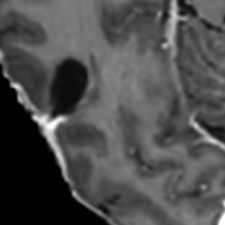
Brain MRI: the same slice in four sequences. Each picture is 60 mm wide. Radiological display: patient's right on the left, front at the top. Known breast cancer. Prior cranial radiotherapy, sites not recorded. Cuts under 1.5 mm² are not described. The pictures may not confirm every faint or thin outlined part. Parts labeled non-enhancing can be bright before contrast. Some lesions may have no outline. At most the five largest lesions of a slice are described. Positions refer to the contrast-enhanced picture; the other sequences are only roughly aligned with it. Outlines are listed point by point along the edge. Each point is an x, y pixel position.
Contrast-enhanced T1-weighted image.
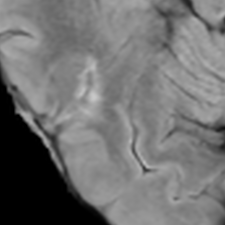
FLAIR image.
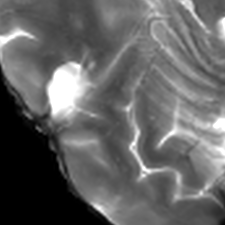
T2-weighted image.
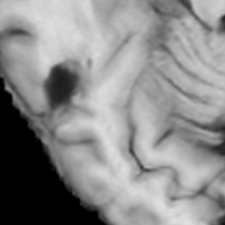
Pre-contrast T1-weighted image.
There is a surgical cavity in the right temporal lobe, 17 × 10 mm on this slice. Position: outline 63,58 83,63 89,87 71,120 61,115 52,120 48,86. There is enhancement along the surgical cavity in the right temporal lobe, measuring 18 × 4 mm in three parts. Location in the picture: parts at outline 58,114 64,114 68,121 50,128 49,122 and outline 83,97 88,100 81,106 79,99 and outline 91,78 95,78 96,80 93,87 88,89 88,81.